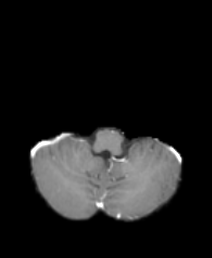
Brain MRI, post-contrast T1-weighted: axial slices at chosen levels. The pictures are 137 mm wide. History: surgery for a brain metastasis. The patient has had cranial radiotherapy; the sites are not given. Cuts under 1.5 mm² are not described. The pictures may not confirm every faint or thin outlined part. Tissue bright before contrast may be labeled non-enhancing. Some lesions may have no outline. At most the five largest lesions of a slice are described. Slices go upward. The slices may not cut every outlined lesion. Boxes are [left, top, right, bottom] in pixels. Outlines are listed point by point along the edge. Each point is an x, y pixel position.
Slice 1: No lesion marked on this slice.
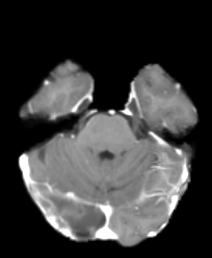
Slice 2: Enhancement along the surgical cavity on the right, 13 mm long and up to 4 mm thick, outline 63,228 66,228 66,229 70,231 73,235 76,236 77,241 73,241 68,236 62,235 60,230 62,230; surgical cavity near the tentorium on the right, 17 × 9 mm; outline 47,209 51,210 52,215 57,220 63,220 65,224 68,224 66,225 63,230 55,230 44,218 48,212.
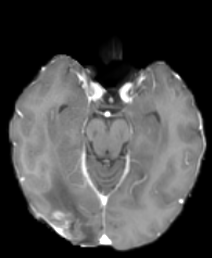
Slice 3: Enhancement along the surgical cavity over the right occipital region, 11 mm long and up to 4 mm thick, outline 50,224 55,224 57,225 58,227 60,228 60,230 63,232 63,236 59,236 54,231 54,228 53,227 51,227; surgical cavity near the tentorium on the right, 12 × 8 mm; parts at outline 54,210 58,210 66,219 69,219 69,222 60,222 54,219 51,216 52,211 and outline 62,227 68,227 66,231 60,231 60,228 and outline 67,232 81,232 82,240 76,241 75,238 74,241 72,239 66,241 64,235.
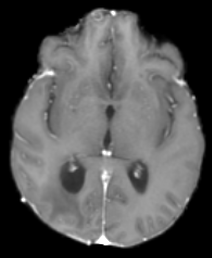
Slice 4: No lesion marked on this slice.
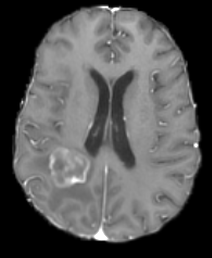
Slice 5: Metastatic lesion in the right frontoparietal region, 29 × 28 mm, outline 57,147 74,149 91,160 84,184 58,189 52,183 47,163.
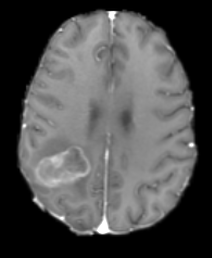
Slice 6: Metastatic lesion in the right frontoparietal region, 37 × 27 mm, outline 69,145 79,145 84,149 90,160 90,173 66,187 45,187 37,180 34,173 37,163 44,156 64,151.
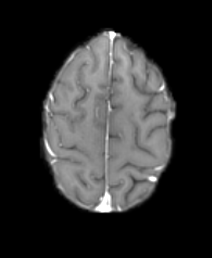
Slice 7: No lesion marked on this slice.
- One metastasis of 37 × 27 mm (14 mL) lies in the right frontoparietal region.
- Surgical cavity near the tentorium on the right, 27 × 11 mm, with 0.55 mL of enhancing tissue at its margin.